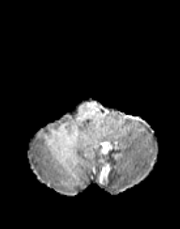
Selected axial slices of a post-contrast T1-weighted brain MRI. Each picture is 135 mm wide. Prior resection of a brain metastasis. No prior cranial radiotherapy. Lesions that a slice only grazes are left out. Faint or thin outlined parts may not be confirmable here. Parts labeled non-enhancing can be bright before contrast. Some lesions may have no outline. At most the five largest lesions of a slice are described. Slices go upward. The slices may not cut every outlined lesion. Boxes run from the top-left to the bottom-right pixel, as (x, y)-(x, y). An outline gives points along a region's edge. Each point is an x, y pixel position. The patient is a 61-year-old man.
Slice 1: Surgical cavity in the left cerebellar hemisphere, 35 × 16 mm.
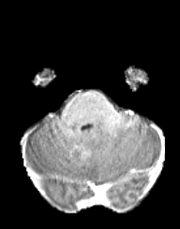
Slice 2: Faint lesion in the right cerebellar hemisphere, 19 × 15 mm, box (69, 145)-(94, 164).
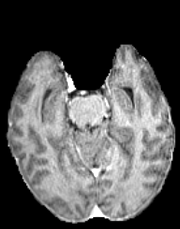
Slice 3: No metastasis is outlined at this level.
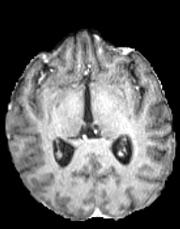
Slice 4: No metastasis is outlined at this level.
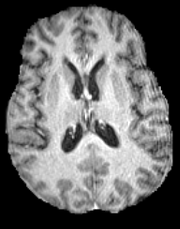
Slice 5: No metastasis recorded here.
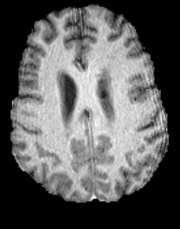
Slice 6: No lesion marked on this slice.
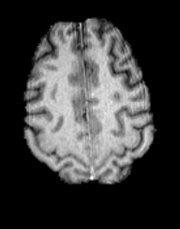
Slice 7: No metastasis is outlined at this level.
One metastasis of 19 × 15 mm (1.6 mL) lies in the right cerebellar hemisphere. Surgical cavity in the left cerebellar hemisphere, 36 × 15 mm, with no outlined tumor touching it.